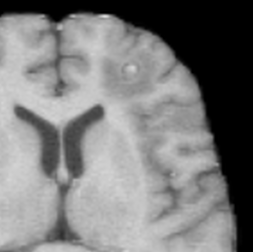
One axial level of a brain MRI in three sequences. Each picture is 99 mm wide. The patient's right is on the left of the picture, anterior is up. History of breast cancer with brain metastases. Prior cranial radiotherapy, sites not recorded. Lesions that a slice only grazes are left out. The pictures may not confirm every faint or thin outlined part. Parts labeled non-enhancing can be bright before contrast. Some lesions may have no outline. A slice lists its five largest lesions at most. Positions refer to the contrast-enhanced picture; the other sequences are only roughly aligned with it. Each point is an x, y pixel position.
Pre-contrast T1-weighted image.
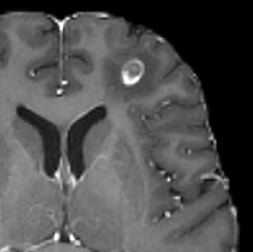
T1-weighted post-gadolinium image.
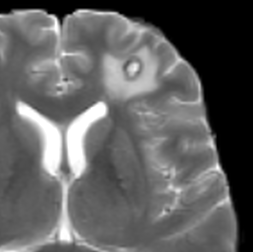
T2-weighted image.
There is a faint lesion in the left frontal lobe, measuring 2 mm. Bright T2/FLAIR signal (edema or treatment change) of 26 × 26 mm surrounds it. Location in the picture: (110, 87). An enhancing lesion, 12 × 10 mm, lies in the left frontal lobe. A non-enhancing core lies within it. It shares the same area of edema. In the picture: (133, 70).